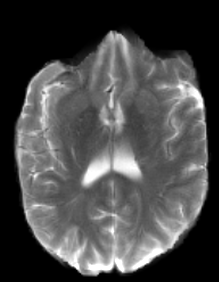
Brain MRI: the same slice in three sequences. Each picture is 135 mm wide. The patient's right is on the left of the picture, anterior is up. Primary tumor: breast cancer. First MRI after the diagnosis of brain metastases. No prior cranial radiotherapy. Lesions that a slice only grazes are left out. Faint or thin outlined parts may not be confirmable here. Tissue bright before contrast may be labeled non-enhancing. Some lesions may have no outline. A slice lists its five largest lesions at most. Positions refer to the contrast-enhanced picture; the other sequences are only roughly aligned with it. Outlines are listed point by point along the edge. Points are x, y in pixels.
T2-weighted image.
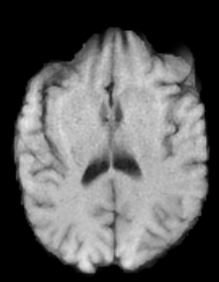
Unenhanced T1-weighted image.
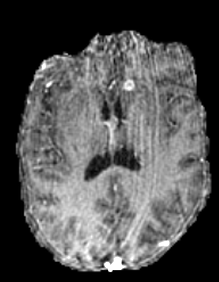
Contrast-enhanced T1-weighted image.
{"lesion 1": "metastasis in the left cerebral hemisphere, 8 × 8 mm; outline 126,80 134,80 134,91 125,91 123,89 123,83"}